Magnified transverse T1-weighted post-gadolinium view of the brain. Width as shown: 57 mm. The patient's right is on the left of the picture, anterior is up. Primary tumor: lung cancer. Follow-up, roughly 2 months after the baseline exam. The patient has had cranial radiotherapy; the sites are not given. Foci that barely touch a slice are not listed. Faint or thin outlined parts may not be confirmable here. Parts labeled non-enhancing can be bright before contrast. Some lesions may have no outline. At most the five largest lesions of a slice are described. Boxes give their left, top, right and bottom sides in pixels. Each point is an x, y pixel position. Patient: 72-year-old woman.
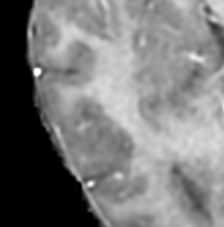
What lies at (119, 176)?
There is an enhancing lesion in the right temporo-occipital region, measuring 3 mm.
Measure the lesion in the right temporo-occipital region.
About 3 mm.
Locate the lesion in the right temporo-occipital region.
Box left=112, top=173, right=124, bottom=181.